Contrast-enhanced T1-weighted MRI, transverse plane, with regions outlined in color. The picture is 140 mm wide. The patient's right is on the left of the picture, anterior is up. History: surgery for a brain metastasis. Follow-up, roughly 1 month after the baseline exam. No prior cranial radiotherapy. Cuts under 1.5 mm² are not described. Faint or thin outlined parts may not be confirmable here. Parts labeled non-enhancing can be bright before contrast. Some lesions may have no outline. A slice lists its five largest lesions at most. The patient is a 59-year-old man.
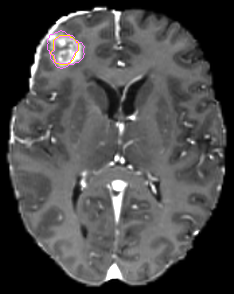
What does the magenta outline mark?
Enhancement along the surgical cavity, 24 × 20 mm in two parts, lies in the right frontal lobe.
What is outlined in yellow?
Postoperative cavity in the right frontal lobe, 18 × 16 mm.